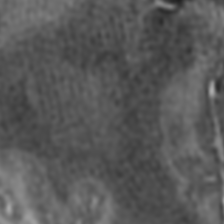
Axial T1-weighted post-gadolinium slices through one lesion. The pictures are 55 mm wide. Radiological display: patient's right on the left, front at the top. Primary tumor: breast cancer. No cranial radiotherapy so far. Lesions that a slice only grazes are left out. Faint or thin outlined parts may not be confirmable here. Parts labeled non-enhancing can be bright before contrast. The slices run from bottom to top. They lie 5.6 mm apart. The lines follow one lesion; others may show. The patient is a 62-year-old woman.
Slice 1: the lesion has no outline here.
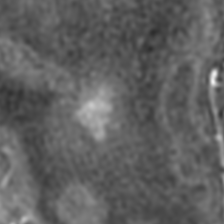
Slice 2: 17 × 12 mm.
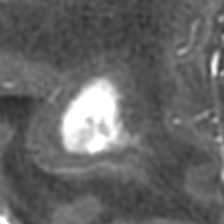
Slice 3: 26 × 22 mm.
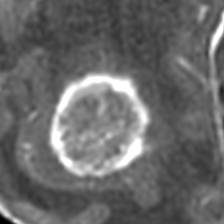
Slice 4: 30 × 28 mm.
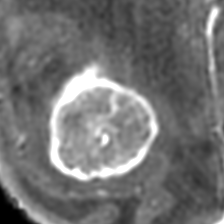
Slice 5: 34 × 29 mm.
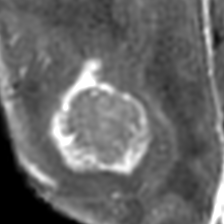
Slice 6: 33 × 27 mm.
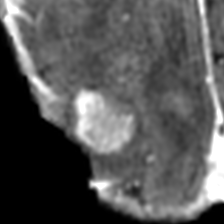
Slice 7: 20 × 16 mm.
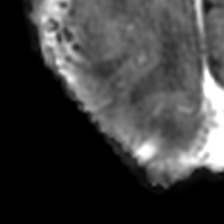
Slice 8: the lesion has no outline here.
Findings: There is an enhancing mass in the right frontoparietal region. Overall size: 34 × 29 mm axially, 36 mm craniocaudally; volume 14 mL.